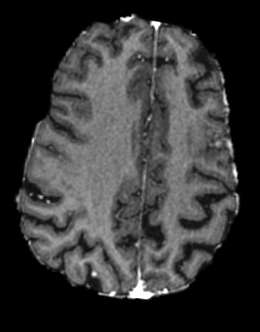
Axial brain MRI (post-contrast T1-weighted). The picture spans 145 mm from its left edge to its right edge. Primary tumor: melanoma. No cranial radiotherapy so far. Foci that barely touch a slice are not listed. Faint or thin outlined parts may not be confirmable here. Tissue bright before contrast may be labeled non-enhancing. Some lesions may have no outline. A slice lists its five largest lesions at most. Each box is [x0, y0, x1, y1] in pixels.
- A poorly enhancing lesion, 4 mm, lies in the right parietal lobe. Position: box [44, 257, 51, 263].
- There is a metastasis in the right parietal lobe, measuring 5 × 4 mm. Location in the picture: box [91, 270, 98, 279].
- There is a ring-enhancing lesion at the surface of the right frontal lobe, measuring 8 × 7 mm. A rim of enhancement surrounds a non-enhancing core. Position: box [121, 11, 135, 23].
- There is enhancement along the surgical cavity in the left frontal lobe, measuring 4 mm. Location in the picture: box [215, 141, 222, 147].
- Enhancement along the surgical cavity, 7 × 2 mm, lies in the left frontal lobe. Location in the picture: box [227, 139, 232, 151].